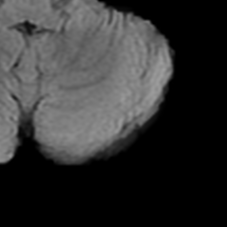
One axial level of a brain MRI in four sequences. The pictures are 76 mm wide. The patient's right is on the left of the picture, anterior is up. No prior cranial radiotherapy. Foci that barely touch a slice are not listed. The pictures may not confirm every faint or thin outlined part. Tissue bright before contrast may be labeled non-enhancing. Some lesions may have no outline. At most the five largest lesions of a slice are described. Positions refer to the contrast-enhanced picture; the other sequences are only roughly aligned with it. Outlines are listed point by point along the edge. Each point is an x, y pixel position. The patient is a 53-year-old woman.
T2 FLAIR image.
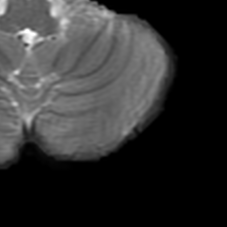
T2-weighted image.
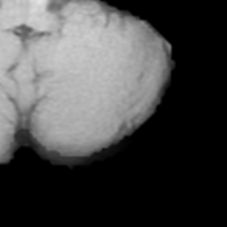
Unenhanced T1-weighted image.
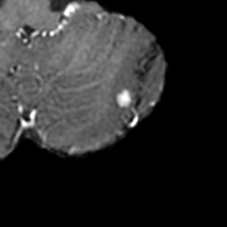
Post-contrast T1-weighted image.
Findings: An enhancing nodule, 7 × 6 mm, lies in the left cerebellar hemisphere. Location in the picture: outline 125,86 131,94 131,104 117,106 114,96.
Impression: Enhancing metastasis in the left cerebellar hemisphere.